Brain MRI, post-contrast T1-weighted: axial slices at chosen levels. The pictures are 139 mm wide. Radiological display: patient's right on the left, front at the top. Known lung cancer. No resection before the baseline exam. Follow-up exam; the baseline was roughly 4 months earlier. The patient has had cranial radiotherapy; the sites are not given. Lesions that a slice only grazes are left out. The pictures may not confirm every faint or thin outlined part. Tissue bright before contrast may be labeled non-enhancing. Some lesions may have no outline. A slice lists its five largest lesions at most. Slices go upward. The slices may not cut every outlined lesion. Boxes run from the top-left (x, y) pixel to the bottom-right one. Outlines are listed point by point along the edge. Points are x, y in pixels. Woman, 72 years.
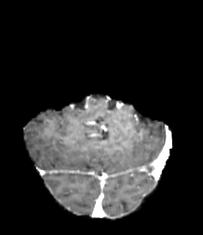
Slice 1: No metastasis is outlined at this level.
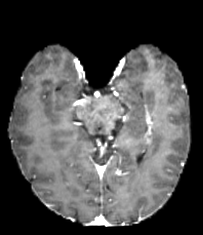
Slice 2: No metastasis recorded here.
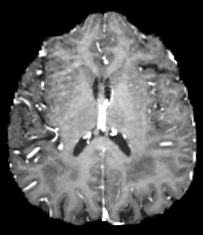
Slice 3: No metastasis is outlined at this level.
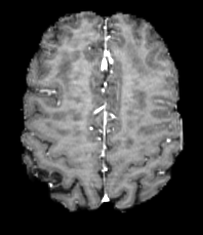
Slice 4: No metastasis recorded here.
{"metastases": "none outlined"}